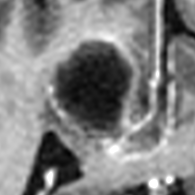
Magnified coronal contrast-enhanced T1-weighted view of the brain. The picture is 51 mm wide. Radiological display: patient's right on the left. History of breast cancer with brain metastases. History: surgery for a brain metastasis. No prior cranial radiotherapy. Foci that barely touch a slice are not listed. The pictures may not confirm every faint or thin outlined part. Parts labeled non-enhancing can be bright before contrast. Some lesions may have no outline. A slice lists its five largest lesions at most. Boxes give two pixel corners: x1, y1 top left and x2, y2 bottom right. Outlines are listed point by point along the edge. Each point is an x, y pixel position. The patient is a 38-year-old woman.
Findings: Postoperative cavity in the right cerebral hemisphere, 38 × 25 mm. Position: outline 90,42 118,47 122,58 130,62 125,70 130,78 130,107 122,111 124,124 154,124 159,116 170,118 165,154 157,159 158,167 88,162 87,156 101,156 108,142 87,141 82,130 64,127 53,116 58,102 52,96 52,79 58,66 72,50. Enhancement along the surgical cavity in the right parieto-occipital region measures 6 × 2 mm. It is faint on this slice. In the picture: outline 53,98 58,99 58,107 63,109 63,118 58,116 58,111 52,106. Enhancement along the surgical cavity, 4 mm, lies in the right cerebral hemisphere. Location in the picture: box x1=122 y1=108 x2=130 y2=125.
Impression: Enhancement along the surgical cavity in the right parieto-occipital region.